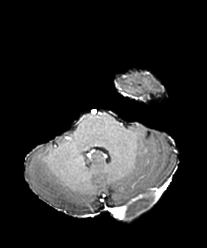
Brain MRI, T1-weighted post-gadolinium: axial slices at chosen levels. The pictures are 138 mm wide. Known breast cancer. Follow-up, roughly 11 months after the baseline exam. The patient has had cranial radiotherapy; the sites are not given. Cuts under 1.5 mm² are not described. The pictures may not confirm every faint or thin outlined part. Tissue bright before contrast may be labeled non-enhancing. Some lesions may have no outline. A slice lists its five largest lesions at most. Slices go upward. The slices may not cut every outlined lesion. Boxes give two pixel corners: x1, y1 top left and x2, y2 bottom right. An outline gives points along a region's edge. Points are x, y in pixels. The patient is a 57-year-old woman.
Slice 1: No lesion marked on this slice.
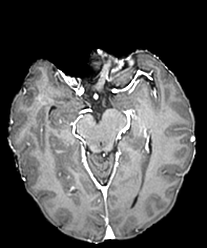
Slice 2: Enhancing metastasis in the right temporo-occipital region, 4 mm, box x1=70 y1=186 x2=75 y2=191.
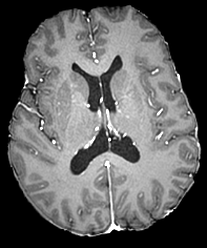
Slice 3: No lesion marked on this slice.
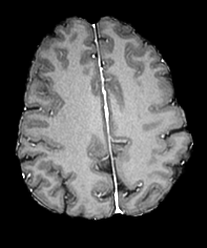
Slice 4: No lesion marked on this slice.
Findings: One metastasis of 7 × 3 mm (0.04 mL) lies in the right temporo-occipital region.